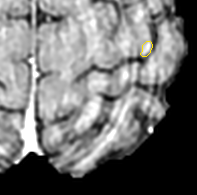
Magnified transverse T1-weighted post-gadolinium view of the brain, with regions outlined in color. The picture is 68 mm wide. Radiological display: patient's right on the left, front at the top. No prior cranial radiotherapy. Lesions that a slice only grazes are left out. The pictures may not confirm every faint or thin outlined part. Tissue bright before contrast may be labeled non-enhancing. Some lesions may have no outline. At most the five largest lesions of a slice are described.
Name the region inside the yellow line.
An enhancing lesion in the left frontoparietal region measures 6 × 3 mm.